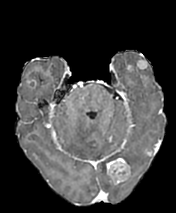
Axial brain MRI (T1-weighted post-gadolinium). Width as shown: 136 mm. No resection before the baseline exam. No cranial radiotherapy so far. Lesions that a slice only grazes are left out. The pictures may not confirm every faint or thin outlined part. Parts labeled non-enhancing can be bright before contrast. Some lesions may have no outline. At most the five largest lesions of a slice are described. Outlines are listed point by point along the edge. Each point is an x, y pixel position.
This slice shows seven metastases. In the right temporal lobe there is an enhancing metastasis, 9 × 7 mm. A non-enhancing core lies within it. In the picture: outline 27,80 35,80 36,87 34,89 29,88 29,86 25,83. An enhancing metastasis near the tentorium on the left measures 23 × 22 mm. Location in the picture: outline 116,158 126,160 130,166 131,177 126,182 115,186 108,181 106,164. In the left cerebellar hemisphere there is an enhancing lesion, 6 × 4 mm. Position: outline 110,136 113,136 113,140 112,142 108,142 108,138. An enhancing lesion in the left temporal lobe measures 6 × 5 mm. In the picture: outline 129,65 132,65 133,72 127,71. In the left temporal lobe there is an enhancing lesion, 10 × 8 mm. Position: outline 138,60 147,61 149,63 147,69 140,70 137,66.